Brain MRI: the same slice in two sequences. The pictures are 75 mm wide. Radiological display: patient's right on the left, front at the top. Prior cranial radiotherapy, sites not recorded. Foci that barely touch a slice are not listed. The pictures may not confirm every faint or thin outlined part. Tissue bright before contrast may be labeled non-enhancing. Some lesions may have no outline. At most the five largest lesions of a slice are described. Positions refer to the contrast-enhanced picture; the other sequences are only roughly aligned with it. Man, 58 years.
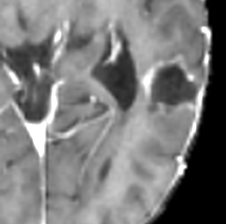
Post-contrast T1-weighted image.
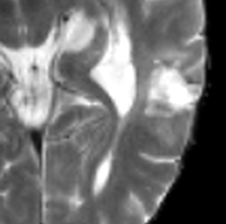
T2-weighted image.
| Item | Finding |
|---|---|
| Cavity | in the left temporal lobe, 20 × 16 mm, edema 30 × 21 mm |
| Lesion 1 | enhancing tissue at the cavity margin in the left temporal lobe, 22 × 21 mm in two parts, touched by the same edema |